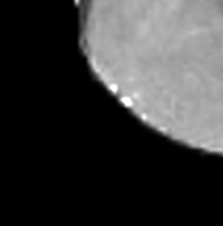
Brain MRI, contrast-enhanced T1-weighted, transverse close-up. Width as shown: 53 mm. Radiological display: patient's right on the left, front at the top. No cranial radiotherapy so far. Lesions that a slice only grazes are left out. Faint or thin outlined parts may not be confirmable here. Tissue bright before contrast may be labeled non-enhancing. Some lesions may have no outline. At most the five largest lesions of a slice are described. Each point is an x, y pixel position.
- There is a lesion in the right cerebellar hemisphere, measuring 2 mm. It barely stands out from the surrounding brain here. In the picture: (137, 95).